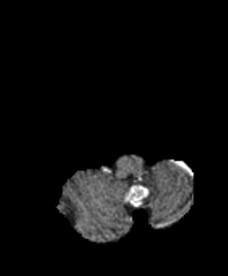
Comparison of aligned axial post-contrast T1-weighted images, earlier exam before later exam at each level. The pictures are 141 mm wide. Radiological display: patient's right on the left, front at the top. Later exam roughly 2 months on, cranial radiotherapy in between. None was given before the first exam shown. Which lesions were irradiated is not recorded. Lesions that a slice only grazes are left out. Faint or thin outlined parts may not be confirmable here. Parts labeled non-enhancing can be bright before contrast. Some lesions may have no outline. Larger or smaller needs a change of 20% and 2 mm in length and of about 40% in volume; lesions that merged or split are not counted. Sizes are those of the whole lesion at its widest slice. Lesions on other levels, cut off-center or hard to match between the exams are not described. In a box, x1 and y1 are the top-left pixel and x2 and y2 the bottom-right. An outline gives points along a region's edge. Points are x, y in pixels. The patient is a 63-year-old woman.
Level 1, earlier: lesion in the cerebellum near the midline, 16 mm, outline 133,185 143,185 148,189 148,197 141,202 140,207 133,207 125,201 125,196 128,193 129,188.
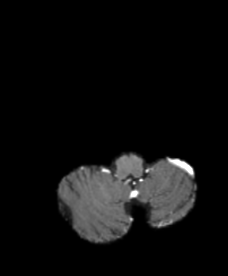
Level 1, later: the lesion in the cerebellum near the midline has shrunk from 16 to 9 mm, outline 133,189 139,189 140,194 136,198 129,199 130,192.
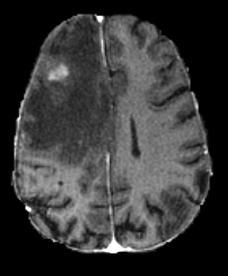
Level 2, earlier: lesion in the right frontoparietal region, 5 mm, faint, box x1=77 y1=140 x2=83 y2=147.
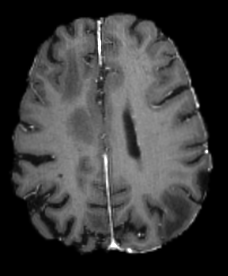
Level 2, later: the lesion in the right frontoparietal region has no outline now; it measured 5 mm.
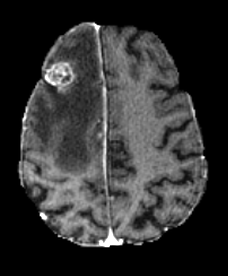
Level 3, earlier: lesion in the right frontal lobe, 22 mm, outline 62,61 69,62 76,74 71,90 65,95 58,94 57,89 45,80 46,69 53,62; lesion in the paramedian parietal region, 4 mm, box x1=110 y1=196 x2=114 y2=201.
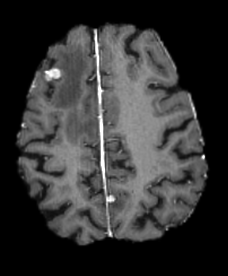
Level 3, later: the lesion in the right frontal lobe has shrunk from 22 to 11 mm (volume 3.4 to 0.61 mL), outline 50,68 60,69 61,71 60,79 45,80 44,71; the lesion in the paramedian parietal region is larger: 6 mm, previously 4 mm, outline 110,195 113,195 116,200 115,200 113,203 110,203 107,201 107,197.
Among the lesions described: one larger, two smaller and one no longer outlined.